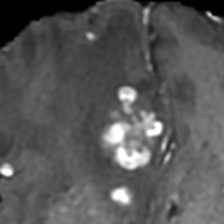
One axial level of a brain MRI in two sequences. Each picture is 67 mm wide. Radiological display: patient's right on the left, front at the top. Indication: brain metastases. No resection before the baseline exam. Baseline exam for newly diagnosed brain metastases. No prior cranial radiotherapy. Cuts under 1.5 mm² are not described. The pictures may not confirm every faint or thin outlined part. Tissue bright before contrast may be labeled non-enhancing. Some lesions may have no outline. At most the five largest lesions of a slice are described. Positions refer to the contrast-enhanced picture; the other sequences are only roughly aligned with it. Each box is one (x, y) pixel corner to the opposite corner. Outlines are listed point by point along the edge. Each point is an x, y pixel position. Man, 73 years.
T1-weighted post-gadolinium image.
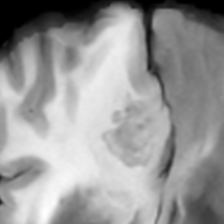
T2 FLAIR image.
Findings: In the right fronto-insular region there is an enhancing nodule, 4 mm in the part shown. Surrounding edema measures 73 × 63 mm on this slice. Position: box (0, 164) to (14, 176). A faint lesion, 2 mm, lies in the right deep gray matter. It shares the same area of edema. Location in the picture: box (49, 211) to (53, 216). There is an enhancing mass near the midline, measuring 25 × 18 mm in two parts. It shares the same area of edema. Position: parts at outline 143,113 152,113 154,119 163,124 164,129 159,136 146,136 143,129 135,135 133,129 129,131 129,135 124,139 124,145 127,148 129,141 135,141 136,150 148,151 150,157 147,164 135,169 125,169 116,161 119,145 108,143 105,137 113,124 140,123 and box (117, 86) to (136, 112). In the right cerebral hemisphere there is a metastasis, 7 × 5 mm. It shares the same area of edema. Position: box (112, 188) to (131, 207).
Impression: Multiple brain metastases.